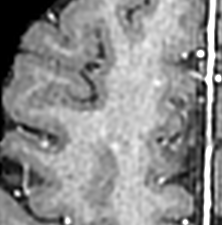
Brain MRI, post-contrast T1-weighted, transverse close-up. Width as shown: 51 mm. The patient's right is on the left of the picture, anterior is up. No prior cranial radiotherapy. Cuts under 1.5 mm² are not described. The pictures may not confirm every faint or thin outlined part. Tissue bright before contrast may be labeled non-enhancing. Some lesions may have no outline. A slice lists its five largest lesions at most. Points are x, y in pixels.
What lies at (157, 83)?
An enhancing nodule, 2 mm, lies in the right frontal lobe.
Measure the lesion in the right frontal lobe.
About 2 mm.
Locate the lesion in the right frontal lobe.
(157, 83).